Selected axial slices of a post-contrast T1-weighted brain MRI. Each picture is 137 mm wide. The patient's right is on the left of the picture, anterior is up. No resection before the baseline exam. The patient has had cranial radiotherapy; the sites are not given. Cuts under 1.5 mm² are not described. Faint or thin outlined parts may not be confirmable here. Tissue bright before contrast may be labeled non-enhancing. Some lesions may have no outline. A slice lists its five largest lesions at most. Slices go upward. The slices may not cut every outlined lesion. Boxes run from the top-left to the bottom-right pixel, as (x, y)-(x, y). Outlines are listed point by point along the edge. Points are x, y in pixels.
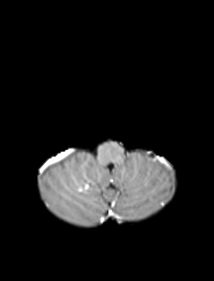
Slice 1: No metastasis is outlined at this level.
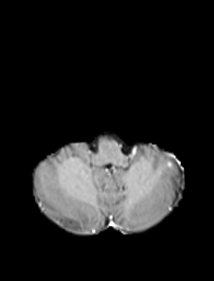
Slice 2: Enhancing metastasis in the left cerebellar hemisphere, 5 mm, box (166, 161)-(172, 168).
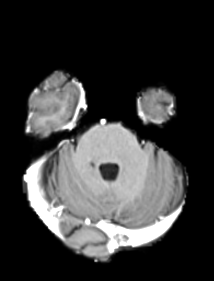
Slice 3: No metastasis recorded here.
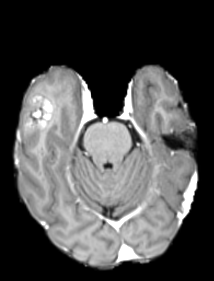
Slice 4: Metastatic lesion in the right temporal lobe, 28 × 20 mm, box (23, 94)-(54, 134); lesion near the tentorium on the left, 13 × 11 mm, box (119, 223)-(137, 242).
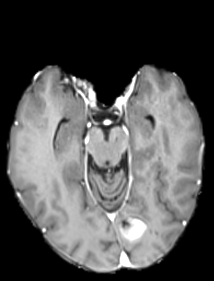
Slice 5: Metastatic lesion in the right temporal lobe, 12 × 9 mm, box (34, 120)-(48, 136); metastasis near the tentorium on the left, 21 × 18 mm, box (117, 216)-(148, 243).
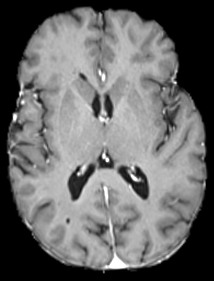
Slice 6: Enhancing metastasis in the right frontal lobe, 4 mm, box (20, 100)-(25, 105).
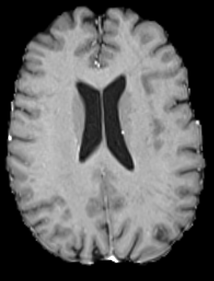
Slice 7: No metastasis is outlined at this level.
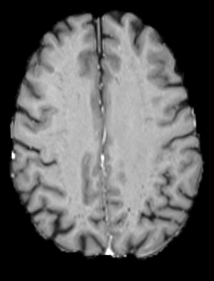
Slice 8: Poorly enhancing lesion near the midline, 3 mm, box (95, 131)-(99, 136).
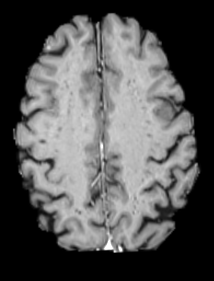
Slice 9: Metastasis in the right frontal lobe, 3 mm, box (47, 46)-(51, 49).
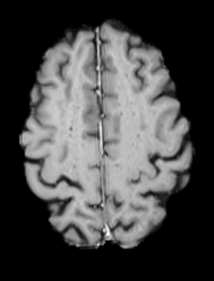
Slice 10: No lesion marked on this slice.
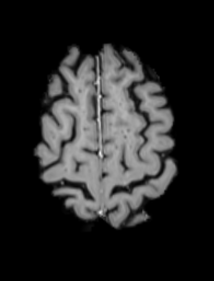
Slice 11: No metastasis is outlined at this level.
Number of metastases: six; total tumor volume 7.9 mL. The largest by volume lies in the right temporal lobe and measures 28 × 20 mm.